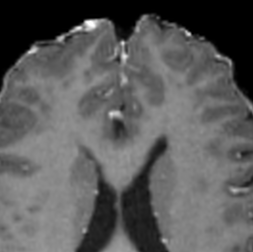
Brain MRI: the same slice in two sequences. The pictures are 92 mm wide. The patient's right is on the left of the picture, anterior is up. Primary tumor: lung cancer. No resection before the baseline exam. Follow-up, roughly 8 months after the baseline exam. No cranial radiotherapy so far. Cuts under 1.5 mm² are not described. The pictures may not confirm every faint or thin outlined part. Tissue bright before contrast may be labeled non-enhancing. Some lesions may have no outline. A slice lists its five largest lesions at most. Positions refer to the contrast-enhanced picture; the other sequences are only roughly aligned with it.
Contrast-enhanced T1-weighted image.
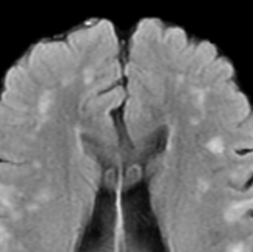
T2 FLAIR image.
{"lesion 1": "plaque-like enhancing deposit over the right frontal region, 13 mm long and up to 4 mm thick"}